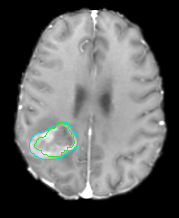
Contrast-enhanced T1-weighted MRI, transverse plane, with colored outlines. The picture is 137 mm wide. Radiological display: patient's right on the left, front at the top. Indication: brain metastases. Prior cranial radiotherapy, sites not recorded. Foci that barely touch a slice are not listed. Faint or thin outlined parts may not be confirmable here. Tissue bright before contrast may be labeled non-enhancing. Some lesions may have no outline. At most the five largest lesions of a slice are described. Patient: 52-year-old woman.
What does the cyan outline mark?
A lesion, 37 × 26 mm, lies in the right frontoparietal region. It has a part labeled non-enhancing.
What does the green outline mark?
The part labeled non-enhancing, 30 × 25 mm.